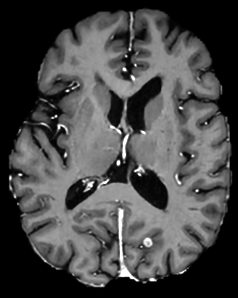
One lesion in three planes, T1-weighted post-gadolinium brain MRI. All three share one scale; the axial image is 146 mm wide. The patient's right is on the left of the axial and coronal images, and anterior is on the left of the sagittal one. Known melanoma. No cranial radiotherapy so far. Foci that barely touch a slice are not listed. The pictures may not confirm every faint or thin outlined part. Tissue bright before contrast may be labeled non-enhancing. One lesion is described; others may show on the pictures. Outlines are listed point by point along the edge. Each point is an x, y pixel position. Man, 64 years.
Axial: 8 × 7 mm, outline 144,237 151,237 153,242 152,247 144,247 142,243.
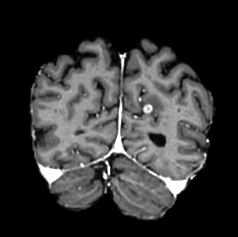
Coronal: 7 × 7 mm, outline 147,103 152,104 153,107 153,111 150,114 145,114 143,111 144,104.
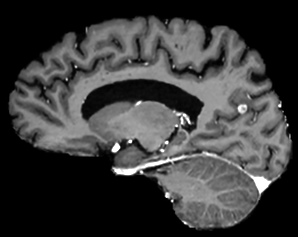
Sagittal: 8 × 7 mm, outline 239,103 248,104 245,115 236,112.
The images show an enhancing nodule in the left parieto-occipital region. It measures 8 × 7 mm in the axial plane and 7 mm in total height, with a volume of 0.16 mL.